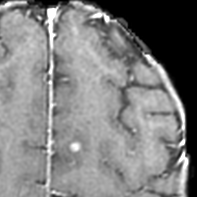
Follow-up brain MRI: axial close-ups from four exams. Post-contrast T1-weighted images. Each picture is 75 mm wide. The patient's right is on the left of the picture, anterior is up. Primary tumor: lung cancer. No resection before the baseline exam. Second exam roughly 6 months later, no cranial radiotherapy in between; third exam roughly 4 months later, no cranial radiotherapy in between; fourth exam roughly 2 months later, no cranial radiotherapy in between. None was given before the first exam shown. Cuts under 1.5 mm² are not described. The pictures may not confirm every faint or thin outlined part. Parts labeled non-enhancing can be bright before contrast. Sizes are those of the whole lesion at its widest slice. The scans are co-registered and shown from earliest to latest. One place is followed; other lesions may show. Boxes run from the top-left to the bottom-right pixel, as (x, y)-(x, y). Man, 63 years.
First exam: 6 × 5 mm, 0.05 mL, box (69, 140)-(82, 154).
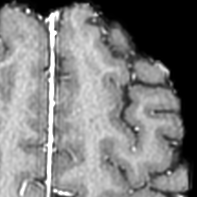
Second exam: no lesion outlined at this place.
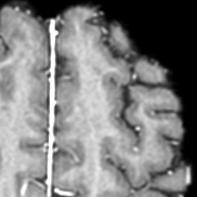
Third exam: no lesion outlined at this place.
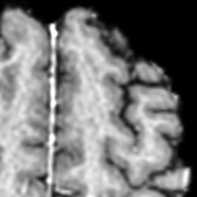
Fourth exam: no lesion outlined at this place.
- A lesion in the left frontal lobe is followed.
- On the second exam, it is no longer outlined (previously 6 mm).
- On the third exam, it still has no outline.
- On the fourth exam, it still has no outline.